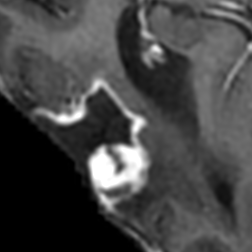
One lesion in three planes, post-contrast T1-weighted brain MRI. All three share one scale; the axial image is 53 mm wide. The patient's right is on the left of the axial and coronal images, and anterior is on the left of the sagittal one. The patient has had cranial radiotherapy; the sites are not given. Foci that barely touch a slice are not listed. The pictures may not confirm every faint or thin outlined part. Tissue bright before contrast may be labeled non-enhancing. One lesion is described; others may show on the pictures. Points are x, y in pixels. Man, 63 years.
Axial: 28 × 24 mm, (117, 171).
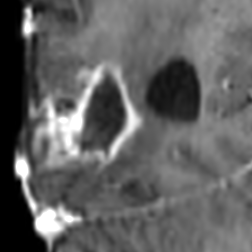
Coronal: 26 mm long and up to 7 mm thick, (62, 147).
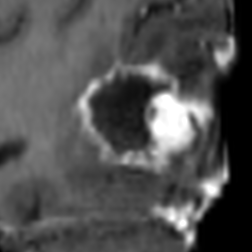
Sagittal: 29 × 24 mm, (173, 118).
{"lesion": "enhancement along the surgical cavity in the right cerebral hemisphere", "size": "28 mm in the axial plane and 27 mm in height, 3.5 mL"}